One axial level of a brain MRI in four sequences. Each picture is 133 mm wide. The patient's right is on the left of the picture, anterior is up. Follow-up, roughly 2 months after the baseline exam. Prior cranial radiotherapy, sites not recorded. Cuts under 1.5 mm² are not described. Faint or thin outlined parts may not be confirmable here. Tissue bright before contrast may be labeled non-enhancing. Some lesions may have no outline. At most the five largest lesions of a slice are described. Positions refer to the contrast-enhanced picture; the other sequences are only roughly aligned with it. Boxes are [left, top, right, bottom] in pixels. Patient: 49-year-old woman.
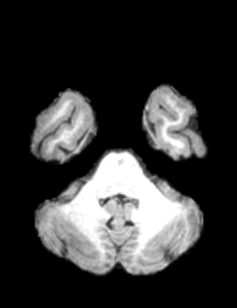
Unenhanced T1-weighted image.
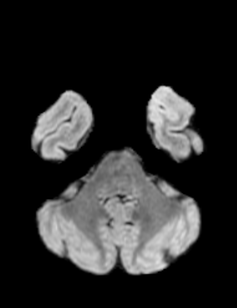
T2 FLAIR image.
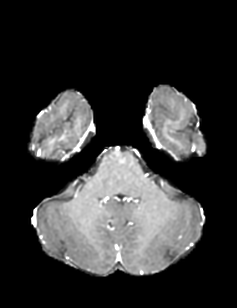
Post-contrast T1-weighted image.
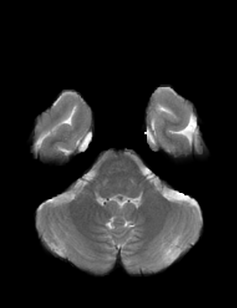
T2-weighted image.
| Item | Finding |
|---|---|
| Lesions on this slice | 2 |
| Lesion 1 | lesion in the brainstem, 6 × 4 mm, faint, no edema outlined; box [118, 157, 127, 164] |
| Lesion 2 | enhancing nodule in the left cerebellar hemisphere, 4 mm; box [177, 235, 183, 240] |